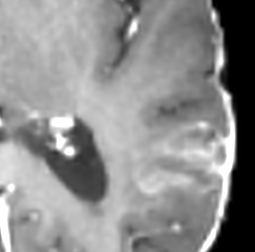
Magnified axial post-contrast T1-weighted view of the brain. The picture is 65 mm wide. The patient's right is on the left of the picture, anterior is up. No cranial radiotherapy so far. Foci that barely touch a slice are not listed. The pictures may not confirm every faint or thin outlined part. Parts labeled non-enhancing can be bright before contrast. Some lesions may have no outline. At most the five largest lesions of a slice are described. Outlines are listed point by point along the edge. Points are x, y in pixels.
- There is a surgical cavity in the left temporal lobe, 11 × 8 mm on this slice. Position: outline 197,126 214,129 215,136 211,143 196,151 195,162 188,163 179,153 176,139 179,135 191,134.
- In the left temporal lobe there is enhancement along the surgical cavity, 26 × 19 mm. In the picture: outline 188,121 211,121 226,138 226,152 215,157 217,164 226,159 223,178 211,193 192,201 144,198 132,181 137,171 132,155, leaving out outline 196,127 214,129 215,135 210,143 196,150 194,162 186,162 176,140 180,135 190,135.